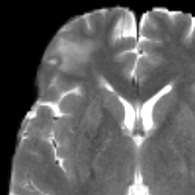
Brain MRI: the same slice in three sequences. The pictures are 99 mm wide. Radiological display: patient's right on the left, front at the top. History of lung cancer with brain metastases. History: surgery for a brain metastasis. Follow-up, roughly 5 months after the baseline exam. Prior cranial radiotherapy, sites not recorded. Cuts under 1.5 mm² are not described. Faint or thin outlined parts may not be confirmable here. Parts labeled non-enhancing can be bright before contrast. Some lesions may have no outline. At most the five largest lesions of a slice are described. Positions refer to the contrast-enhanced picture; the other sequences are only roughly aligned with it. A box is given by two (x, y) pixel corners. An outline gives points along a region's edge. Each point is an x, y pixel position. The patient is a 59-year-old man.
T2-weighted image.
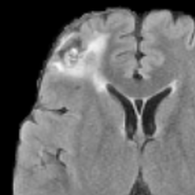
FLAIR image.
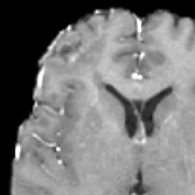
T1-weighted post-gadolinium image.
{"cavity": "in the right frontal lobe, 16 × 8 mm, edema 37 × 36 mm; box (56, 37)-(82, 59)", "lesion 1": "enhancing tissue at the cavity margin in the right frontal lobe, 11 mm long and up to 4 mm thick, faint, within the edema around the cavity; outline (80, 46) (84, 48) (82, 55) (78, 58) (78, 60) (77, 60) (75, 63) (70, 64) (69, 61) (70, 56) (71, 56) (74, 52) (76, 52)"}